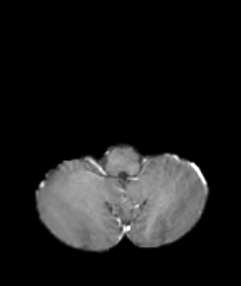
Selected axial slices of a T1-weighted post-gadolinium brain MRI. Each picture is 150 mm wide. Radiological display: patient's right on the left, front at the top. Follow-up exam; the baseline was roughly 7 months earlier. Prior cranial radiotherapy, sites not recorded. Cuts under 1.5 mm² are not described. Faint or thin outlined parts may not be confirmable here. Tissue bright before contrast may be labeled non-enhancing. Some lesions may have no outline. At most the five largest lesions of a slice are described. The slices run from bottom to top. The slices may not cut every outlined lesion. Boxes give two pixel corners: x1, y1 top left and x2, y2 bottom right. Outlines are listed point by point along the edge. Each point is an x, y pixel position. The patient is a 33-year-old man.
Slice 1: No metastasis recorded here.
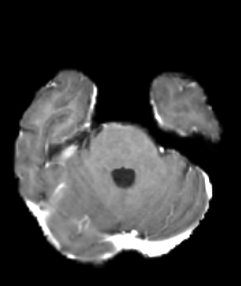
Slice 2: No lesion marked on this slice.
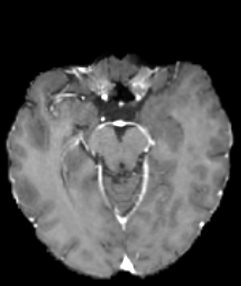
Slice 3: No lesion marked on this slice.
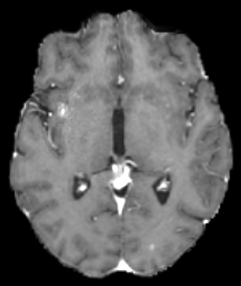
Slice 4: Enhancing mass in the right subinsular region, 9 × 7 mm, box x1=58 y1=103 x2=67 y2=117; lesion in the left parieto-occipital region, 5 × 5 mm, box x1=148 y1=244 x2=156 y2=251.
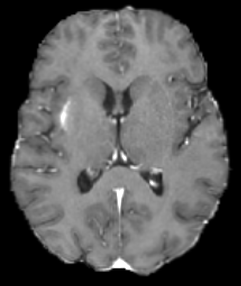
Slice 5: Metastasis in the right subinsular region, 22 × 7 mm, box x1=59 y1=97 x2=71 y2=131.
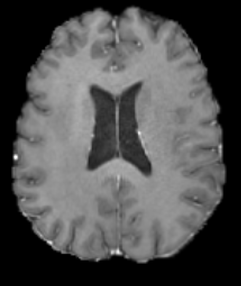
Slice 6: No metastasis recorded here.
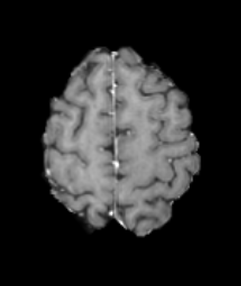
Slice 7: No lesion marked on this slice.
The exam shows two outlined metastases, 1.2 mL in all. The largest by volume lies in the right subinsular region and measures 22 × 7 mm.